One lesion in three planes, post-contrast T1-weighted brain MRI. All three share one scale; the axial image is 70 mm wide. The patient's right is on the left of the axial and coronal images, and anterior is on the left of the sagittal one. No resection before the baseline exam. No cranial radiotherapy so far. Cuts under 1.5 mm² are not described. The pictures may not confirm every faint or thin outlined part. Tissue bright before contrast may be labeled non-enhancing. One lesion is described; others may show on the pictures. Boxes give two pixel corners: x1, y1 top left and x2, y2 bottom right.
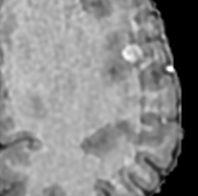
Axial: 9 × 8 mm, box x1=120 y1=43 x2=144 y2=65.
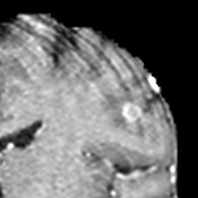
Coronal: 9 × 8 mm, box x1=120 y1=102 x2=144 y2=122.
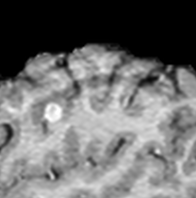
Sagittal: 8 × 8 mm, box x1=44 y1=102 x2=65 y2=122.
{"lesion": "enhancing nodule in the left frontoparietal region", "size": "9 × 8 mm axial, 7 mm high, 0.20 mL"}